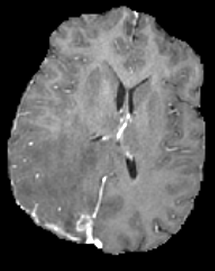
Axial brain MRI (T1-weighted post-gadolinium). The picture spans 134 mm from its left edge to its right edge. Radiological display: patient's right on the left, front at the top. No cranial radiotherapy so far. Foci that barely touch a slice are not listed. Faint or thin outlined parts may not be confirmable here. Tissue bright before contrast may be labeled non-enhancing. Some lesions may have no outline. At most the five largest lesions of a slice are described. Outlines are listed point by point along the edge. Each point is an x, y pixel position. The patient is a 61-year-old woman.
- A resection cavity of 29 × 19 mm lies in the right parieto-occipital region. Position: outline 82,210 91,213 90,230 84,239 62,236 45,223 49,214 59,218 61,212 69,215 81,213.